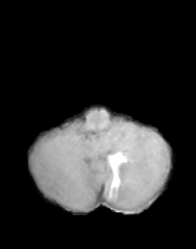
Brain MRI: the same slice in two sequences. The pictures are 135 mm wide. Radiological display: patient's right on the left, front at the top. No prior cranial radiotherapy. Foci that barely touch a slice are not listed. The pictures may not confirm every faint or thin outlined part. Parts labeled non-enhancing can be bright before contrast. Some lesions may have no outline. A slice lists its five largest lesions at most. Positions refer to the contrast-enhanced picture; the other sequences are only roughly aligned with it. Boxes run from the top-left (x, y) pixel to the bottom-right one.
Pre-contrast T1-weighted image.
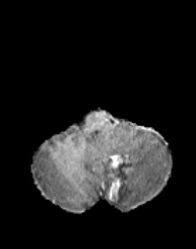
T1-weighted post-gadolinium image.
- Postoperative cavity in the left cerebellar hemisphere, 35 × 15 mm. Position: box (108, 151) to (127, 202).